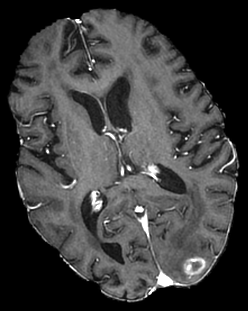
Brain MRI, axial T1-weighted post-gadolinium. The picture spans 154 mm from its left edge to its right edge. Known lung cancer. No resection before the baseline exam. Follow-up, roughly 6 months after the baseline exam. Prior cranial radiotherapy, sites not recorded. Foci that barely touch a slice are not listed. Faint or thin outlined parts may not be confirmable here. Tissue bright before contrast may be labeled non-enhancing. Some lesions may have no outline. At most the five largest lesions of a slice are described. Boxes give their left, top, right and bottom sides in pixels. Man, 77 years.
A ring-enhancing metastasis in the left occipital lobe measures 16 × 14 mm. A rim of enhancement surrounds a non-enhancing core. Position: box left=183, top=256, right=207, bottom=280.